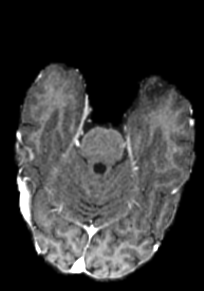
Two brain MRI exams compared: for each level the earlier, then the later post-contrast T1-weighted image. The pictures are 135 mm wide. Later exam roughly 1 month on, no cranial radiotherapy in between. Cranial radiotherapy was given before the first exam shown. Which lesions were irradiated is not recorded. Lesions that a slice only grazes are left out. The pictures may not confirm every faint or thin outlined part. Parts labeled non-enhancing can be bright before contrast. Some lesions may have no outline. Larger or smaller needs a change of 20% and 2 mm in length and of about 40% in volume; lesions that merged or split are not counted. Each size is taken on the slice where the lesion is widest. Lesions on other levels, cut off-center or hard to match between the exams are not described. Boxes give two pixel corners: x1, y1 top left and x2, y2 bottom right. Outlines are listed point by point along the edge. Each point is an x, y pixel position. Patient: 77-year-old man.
Level 1, earlier: no lesion outlined.
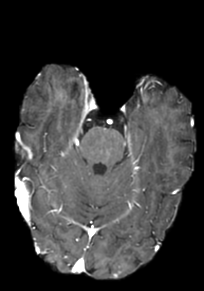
Level 1, later: the lesion near the tentorium on the left has newly appeared (7 mm), parts at box x1=113 y1=275 x2=117 y2=278 and box x1=119 y1=272 x2=122 y2=274; the lesion near the tentorium on the right was not there before and measures 4 mm, box x1=63 y1=256 x2=68 y2=259.
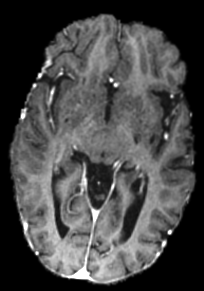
Level 2, earlier: no lesion outlined.
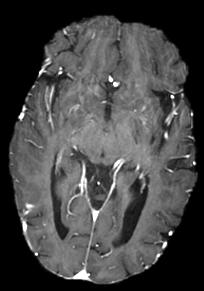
Level 2, later: the lesion in the right temporo-occipital region is new, measuring 11 mm, outline 25,202 35,206 29,214 23,216 22,214 27,210 25,208.
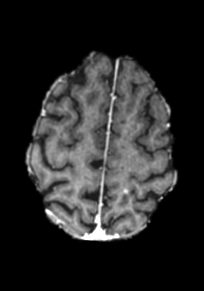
Level 3, earlier: lesion in the left frontoparietal region, 5 mm, outline 124,188 129,189 128,195 123,194 122,190.
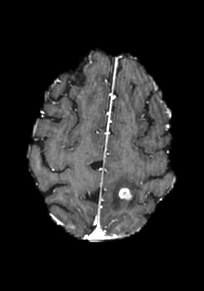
Level 3, later: the lesion in the left frontoparietal region increased from 5 to 12 mm (volume 0.05 to 0.54 mL), outline 122,188 130,189 132,194 131,201 125,201 119,198 118,193.
Findings: Among the lesions described: one larger and three new.
Impression: New and larger lesions.